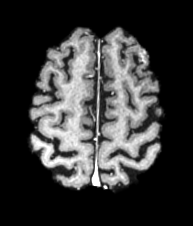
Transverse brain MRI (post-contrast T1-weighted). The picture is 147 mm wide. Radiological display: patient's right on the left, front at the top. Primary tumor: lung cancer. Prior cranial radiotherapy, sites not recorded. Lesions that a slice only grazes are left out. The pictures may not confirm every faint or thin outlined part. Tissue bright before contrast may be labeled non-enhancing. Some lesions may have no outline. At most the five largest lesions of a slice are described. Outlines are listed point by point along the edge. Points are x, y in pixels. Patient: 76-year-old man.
{"lesion 1": "metastasis in the left frontal lobe, 9 × 6 mm; outline (143, 51) (146, 51) (146, 53) (144, 53) (143, 54) (143, 55) (145, 57) (145, 60) (146, 63) (141, 61) (142, 59) (139, 55) (140, 52) (142, 53)"}